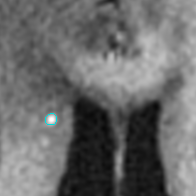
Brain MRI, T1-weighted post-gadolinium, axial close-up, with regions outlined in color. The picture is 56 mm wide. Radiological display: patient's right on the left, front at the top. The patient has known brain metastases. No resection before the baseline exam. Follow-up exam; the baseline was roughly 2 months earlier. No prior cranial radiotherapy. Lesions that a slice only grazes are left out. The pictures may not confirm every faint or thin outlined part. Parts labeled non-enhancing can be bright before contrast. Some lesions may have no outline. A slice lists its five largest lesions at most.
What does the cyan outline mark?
An enhancing metastasis in the right deep gray matter measures 3 mm.